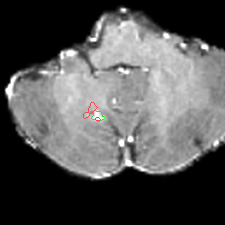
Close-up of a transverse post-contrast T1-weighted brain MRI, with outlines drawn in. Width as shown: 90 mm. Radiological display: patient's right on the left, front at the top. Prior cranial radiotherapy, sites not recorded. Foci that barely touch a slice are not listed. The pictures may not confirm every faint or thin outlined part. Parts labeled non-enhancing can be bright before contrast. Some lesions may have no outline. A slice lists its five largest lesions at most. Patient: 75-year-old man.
Green: tumor; red: non-enhancing core.
A ring-enhancing metastasis in the right cerebellar hemisphere measures 8 × 7 mm. A rim of enhancement surrounds a non-enhancing core.